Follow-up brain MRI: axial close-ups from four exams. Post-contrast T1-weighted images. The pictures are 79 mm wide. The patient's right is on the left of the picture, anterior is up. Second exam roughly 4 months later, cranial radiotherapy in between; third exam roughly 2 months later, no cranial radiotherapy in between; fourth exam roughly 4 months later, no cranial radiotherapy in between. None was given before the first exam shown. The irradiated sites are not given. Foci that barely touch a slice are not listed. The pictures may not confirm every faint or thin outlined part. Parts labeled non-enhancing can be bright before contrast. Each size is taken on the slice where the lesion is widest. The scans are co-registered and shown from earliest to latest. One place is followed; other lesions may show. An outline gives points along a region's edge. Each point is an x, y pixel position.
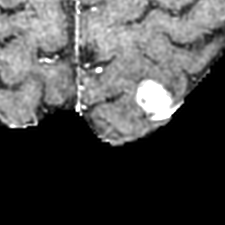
First exam: 14 × 13 mm, 1.1 mL, outline 142,80 162,82 170,90 172,105 165,114 149,114 134,102 134,92.
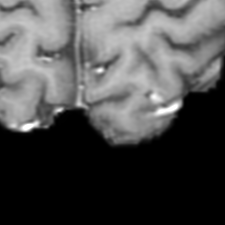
Second exam: 6 × 3 mm, 0.06 mL, outline 154,87 165,97 163,103 149,101.
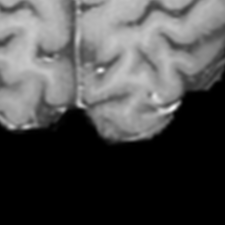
Third exam: 6 × 4 mm, 0.04 mL, faint, outline 152,89 158,91 159,104 149,99.
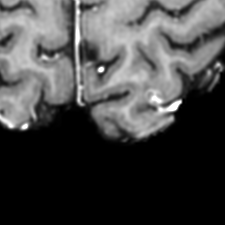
Fourth exam: 8 × 6 mm, 0.10 mL, outline 150,88 162,93 163,106 153,106 145,101 144,92.
The images follow a metastasis in the left parietal lobe. On the second exam, it is smaller: 6 mm, previously 14 mm. On the third exam, it measures 6 mm, previously 6 mm (volume 0.06 to 0.04 mL). On the fourth exam, it has grown from 6 to 8 mm.